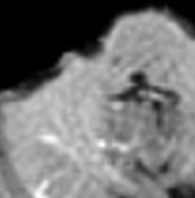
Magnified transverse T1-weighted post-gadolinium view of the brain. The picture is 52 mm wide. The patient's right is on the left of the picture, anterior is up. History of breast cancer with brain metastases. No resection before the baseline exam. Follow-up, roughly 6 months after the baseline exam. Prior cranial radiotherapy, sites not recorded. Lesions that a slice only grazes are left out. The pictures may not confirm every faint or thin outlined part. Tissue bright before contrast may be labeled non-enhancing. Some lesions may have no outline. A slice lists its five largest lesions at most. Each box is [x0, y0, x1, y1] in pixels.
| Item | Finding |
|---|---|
| Cavity | in the brainstem, 6 × 4 mm; box [125, 70, 147, 84] |
| Lesion 1 | enhancing tissue at the cavity margin in the brainstem, 4 mm, faint; box [121, 67, 132, 78] |